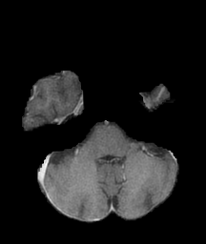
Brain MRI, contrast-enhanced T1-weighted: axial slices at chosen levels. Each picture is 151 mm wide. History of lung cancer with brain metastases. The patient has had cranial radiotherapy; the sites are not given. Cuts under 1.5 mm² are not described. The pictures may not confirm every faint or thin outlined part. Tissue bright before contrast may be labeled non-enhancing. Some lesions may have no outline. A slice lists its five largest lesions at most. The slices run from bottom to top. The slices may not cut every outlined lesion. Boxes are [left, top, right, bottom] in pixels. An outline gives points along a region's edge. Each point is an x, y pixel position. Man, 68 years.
Slice 1: No metastasis recorded here.
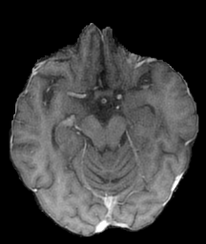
Slice 2: No metastasis is outlined at this level.
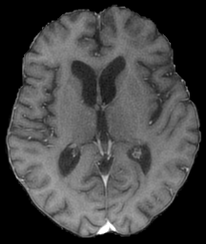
Slice 3: No lesion marked on this slice.
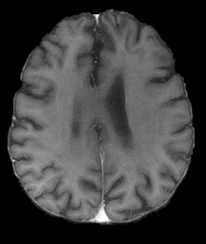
Slice 4: No metastasis is outlined at this level.
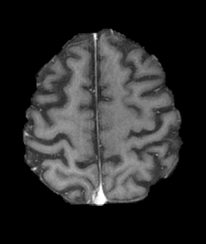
Slice 5: No metastasis is outlined at this level.
{"metastases": "none outlined"}